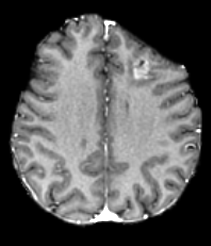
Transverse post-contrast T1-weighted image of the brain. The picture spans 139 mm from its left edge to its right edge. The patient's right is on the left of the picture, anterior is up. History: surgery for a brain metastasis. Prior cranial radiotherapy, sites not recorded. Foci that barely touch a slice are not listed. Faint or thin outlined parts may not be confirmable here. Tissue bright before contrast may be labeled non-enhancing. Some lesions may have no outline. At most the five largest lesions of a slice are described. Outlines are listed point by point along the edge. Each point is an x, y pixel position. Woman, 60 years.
A resection cavity of 17 × 12 mm lies in the left frontal lobe. Position: parts at outline 147,65 156,65 160,67 160,75 157,80 142,85 138,82 138,79 147,79 149,77 147,76 and outline 141,58 144,59 144,64 140,67 139,59. There is enhancement along the surgical cavity in the left frontal lobe, measuring 15 × 14 mm. Position: outline 144,58 149,62 149,65 147,66 147,67 149,68 147,70 149,79 133,78 133,62 139,61 141,67 144,62.